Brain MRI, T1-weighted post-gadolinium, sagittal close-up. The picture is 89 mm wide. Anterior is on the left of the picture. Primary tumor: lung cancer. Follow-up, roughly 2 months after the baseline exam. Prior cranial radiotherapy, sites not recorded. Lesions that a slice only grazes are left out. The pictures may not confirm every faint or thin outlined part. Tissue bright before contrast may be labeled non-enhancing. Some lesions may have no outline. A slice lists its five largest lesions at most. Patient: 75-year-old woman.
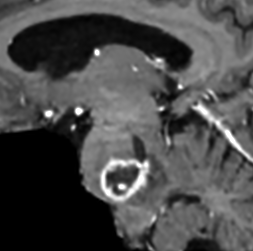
Findings: An enhancing lesion in the brainstem measures 21 × 17 mm. It is ring-enhancing.
Impression: Enhancing lesion in the brainstem.